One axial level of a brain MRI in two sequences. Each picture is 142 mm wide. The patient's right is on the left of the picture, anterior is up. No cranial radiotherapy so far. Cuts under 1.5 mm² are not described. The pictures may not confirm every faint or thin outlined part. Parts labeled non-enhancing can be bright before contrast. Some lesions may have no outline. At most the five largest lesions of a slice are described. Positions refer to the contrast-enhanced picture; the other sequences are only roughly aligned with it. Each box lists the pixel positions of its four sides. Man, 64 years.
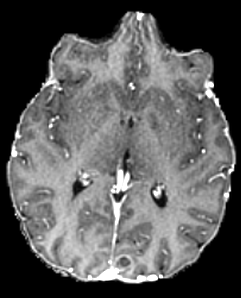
Post-contrast T1-weighted image.
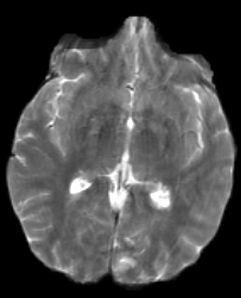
T2-weighted image.
A lesion, 14 × 13 mm, lies in the left parieto-occipital region. Position: box left=115, top=254, right=134, bottom=274.